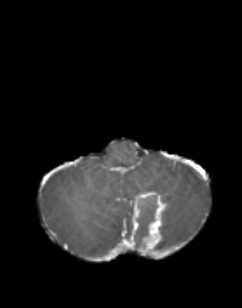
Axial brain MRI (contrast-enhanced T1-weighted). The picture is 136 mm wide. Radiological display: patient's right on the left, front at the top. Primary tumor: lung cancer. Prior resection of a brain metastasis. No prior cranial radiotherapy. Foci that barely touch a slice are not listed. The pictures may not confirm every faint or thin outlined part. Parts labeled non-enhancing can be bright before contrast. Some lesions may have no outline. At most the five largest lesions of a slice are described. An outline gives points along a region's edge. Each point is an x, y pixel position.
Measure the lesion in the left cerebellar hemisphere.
About 34 mm long and up to 8 mm thick.
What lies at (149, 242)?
Enhancement along the surgical cavity in the left cerebellar hemisphere measures 34 mm long and up to 8 mm thick.
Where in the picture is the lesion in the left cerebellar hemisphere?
Outline 146,191 155,191 158,195 162,195 162,200 167,205 162,214 162,226 159,229 162,240 151,251 145,251 141,247 141,242 150,233 150,224 155,220 158,208 155,196 149,196 139,203 141,209 141,217 138,220 139,229 136,235 132,233 133,215 136,213 133,210 133,203 136,201 136,196.